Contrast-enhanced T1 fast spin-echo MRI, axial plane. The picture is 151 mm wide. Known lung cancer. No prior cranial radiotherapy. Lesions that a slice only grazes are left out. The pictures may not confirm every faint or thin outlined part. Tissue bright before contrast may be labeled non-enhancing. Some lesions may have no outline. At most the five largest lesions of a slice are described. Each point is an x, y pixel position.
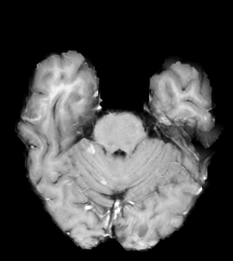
- There is an enhancing lesion in the right temporal lobe, measuring 18 × 13 mm. It is ring-enhancing. In the picture: (32, 113).
- There is an enhancing nodule near the tentorium on the right, measuring 8 × 7 mm. It has a part labeled non-enhancing. Position: (89, 148).
- A faint lesion in the right medial cerebellum measures 5 × 4 mm. Location in the picture: (103, 181).
- There is a metastatic lesion in the left occipital lobe, measuring 9 × 6 mm. In the picture: (141, 232).